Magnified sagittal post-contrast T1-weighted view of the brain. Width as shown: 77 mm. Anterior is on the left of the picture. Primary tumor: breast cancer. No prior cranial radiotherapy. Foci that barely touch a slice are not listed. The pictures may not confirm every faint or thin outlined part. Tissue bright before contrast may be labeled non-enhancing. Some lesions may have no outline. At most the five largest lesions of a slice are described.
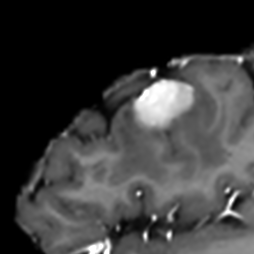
{"lesion 1": "enhancing metastasis in the left frontal lobe, 20 × 14 mm"}